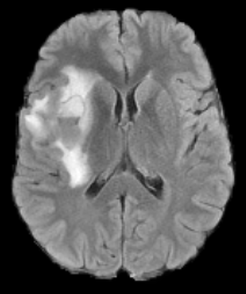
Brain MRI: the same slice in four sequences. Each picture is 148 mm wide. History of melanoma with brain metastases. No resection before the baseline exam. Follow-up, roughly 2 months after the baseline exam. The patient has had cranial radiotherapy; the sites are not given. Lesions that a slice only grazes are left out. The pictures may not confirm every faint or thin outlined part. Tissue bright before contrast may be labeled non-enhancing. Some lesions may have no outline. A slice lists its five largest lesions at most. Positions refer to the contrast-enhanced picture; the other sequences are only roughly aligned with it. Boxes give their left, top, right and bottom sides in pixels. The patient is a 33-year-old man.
T2 FLAIR image.
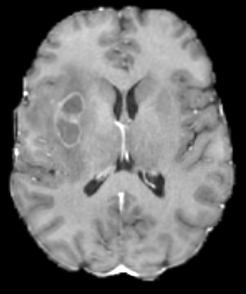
Post-contrast T1-weighted image.
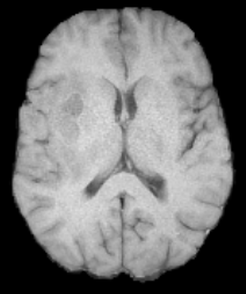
Pre-contrast T1-weighted image.
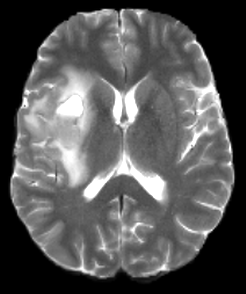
T2-weighted image.
- In the right cerebral hemisphere there is a poorly enhancing lesion, 35 × 21 mm. T2/FLAIR-bright signal around it, in keeping with edema, spans 74 × 48 mm. Location in the picture: box left=53, top=91, right=85, bottom=148.